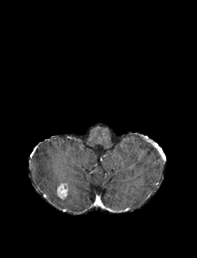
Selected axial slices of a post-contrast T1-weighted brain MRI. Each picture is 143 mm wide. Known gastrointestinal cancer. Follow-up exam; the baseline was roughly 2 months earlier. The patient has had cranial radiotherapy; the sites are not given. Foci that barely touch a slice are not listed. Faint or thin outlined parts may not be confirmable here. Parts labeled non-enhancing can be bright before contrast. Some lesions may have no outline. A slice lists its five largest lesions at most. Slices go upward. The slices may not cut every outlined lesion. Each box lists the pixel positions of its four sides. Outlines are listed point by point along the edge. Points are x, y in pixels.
Slice 1: Metastasis in the right cerebellar hemisphere, 13 × 10 mm, box left=56, top=183, right=69, bottom=200.
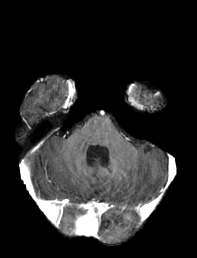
Slice 2: No lesion marked on this slice.
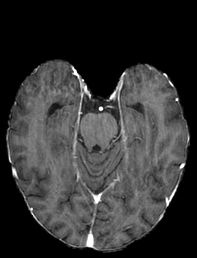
Slice 3: No lesion marked on this slice.
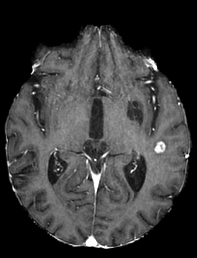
Slice 4: Enhancing metastasis in the left temporal lobe, 10 × 9 mm, box left=154, top=141, right=166, bottom=154.
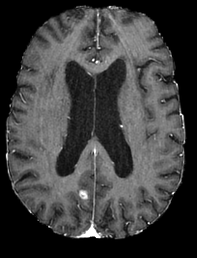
Slice 5: Enhancing lesion in the right parietal lobe, 10 × 8 mm, box left=79, top=190, right=89, bottom=200.
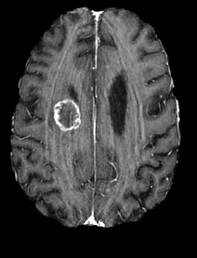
Slice 6: Ring-enhancing lesion in the right cerebral hemisphere, 25 × 22 mm, box left=53, top=98, right=81, bottom=132.
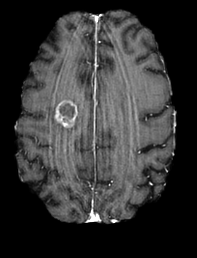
Slice 7: Ring-enhancing lesion in the right cerebral hemisphere, 21 × 19 mm, box left=55, top=100, right=78, bottom=128.
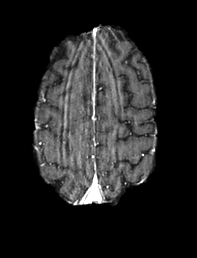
Slice 8: No metastasis is outlined at this level.
The exam shows four outlined metastases, 7.0 mL in all. The largest by volume lies in the right cerebral hemisphere and measures 25 × 22 mm. Supratentorial: three; infratentorial: one.